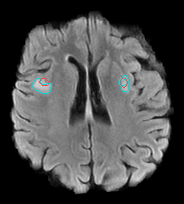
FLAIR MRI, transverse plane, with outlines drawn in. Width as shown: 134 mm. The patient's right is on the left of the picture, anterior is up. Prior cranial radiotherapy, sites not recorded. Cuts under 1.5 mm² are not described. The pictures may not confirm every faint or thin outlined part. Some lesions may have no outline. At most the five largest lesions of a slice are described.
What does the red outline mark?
There is a metastasis in the right fronto-insular region, measuring 6 × 5 mm. A metastasis, 6 × 5 mm, lies in the left deep gray matter.
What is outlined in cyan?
Edema, covering 1.1 cm² of this slice.